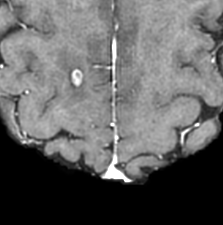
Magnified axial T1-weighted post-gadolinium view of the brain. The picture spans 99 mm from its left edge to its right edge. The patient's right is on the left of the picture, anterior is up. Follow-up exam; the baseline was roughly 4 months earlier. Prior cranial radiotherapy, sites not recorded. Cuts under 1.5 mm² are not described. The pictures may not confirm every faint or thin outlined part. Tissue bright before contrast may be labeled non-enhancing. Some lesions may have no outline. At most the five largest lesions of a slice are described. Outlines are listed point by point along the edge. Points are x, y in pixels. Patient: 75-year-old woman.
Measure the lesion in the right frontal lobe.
About 9 × 6 mm.
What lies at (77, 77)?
In the right frontal lobe there is an enhancing nodule, 9 × 6 mm.
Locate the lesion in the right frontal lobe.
Outline 74,68 80,69 84,74 84,81 79,87 71,82 71,71.